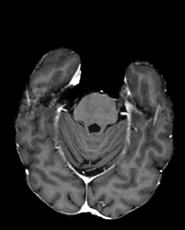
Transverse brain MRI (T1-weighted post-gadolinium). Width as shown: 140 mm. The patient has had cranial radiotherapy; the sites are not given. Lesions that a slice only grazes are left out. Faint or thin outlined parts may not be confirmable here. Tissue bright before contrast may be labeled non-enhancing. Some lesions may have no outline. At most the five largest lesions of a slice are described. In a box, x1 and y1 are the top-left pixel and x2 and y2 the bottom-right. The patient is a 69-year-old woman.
A sheet-like enhancing lesion over the right temporal region measures 15 × 7 mm. Position: box x1=69 y1=67 x2=81 y2=85.